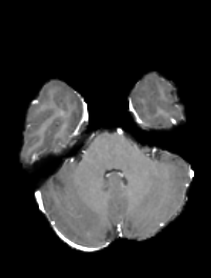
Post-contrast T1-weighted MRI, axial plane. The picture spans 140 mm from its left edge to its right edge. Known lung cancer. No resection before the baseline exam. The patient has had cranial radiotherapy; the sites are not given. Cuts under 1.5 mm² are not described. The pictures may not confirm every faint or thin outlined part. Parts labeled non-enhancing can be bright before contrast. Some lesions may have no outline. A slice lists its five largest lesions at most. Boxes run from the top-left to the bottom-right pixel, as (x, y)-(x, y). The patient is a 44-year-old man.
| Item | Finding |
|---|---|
| Cavity | in the left cerebellar hemisphere, 4 mm; box (159, 213)-(164, 218) |